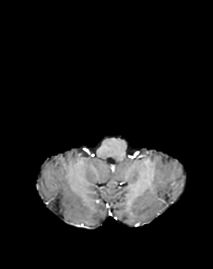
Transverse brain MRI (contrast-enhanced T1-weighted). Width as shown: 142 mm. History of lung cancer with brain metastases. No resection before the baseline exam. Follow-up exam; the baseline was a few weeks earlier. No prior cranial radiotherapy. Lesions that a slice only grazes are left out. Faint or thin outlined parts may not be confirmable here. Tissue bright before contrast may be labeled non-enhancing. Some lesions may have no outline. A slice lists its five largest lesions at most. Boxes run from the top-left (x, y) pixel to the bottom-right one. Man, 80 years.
An enhancing nodule, 3 mm, lies in the right medial cerebellum. In the picture: box (96, 199) to (100, 204).